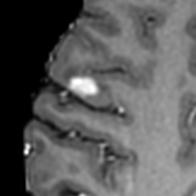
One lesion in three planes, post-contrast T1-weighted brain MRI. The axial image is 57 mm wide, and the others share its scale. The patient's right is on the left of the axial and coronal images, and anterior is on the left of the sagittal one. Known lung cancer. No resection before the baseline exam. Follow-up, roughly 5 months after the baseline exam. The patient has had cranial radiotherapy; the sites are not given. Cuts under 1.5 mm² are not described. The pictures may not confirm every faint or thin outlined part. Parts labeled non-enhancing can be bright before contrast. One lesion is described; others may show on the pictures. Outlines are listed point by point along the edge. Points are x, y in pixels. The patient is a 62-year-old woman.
Axial: 9 × 7 mm, outline 79,74 93,77 98,88 94,96 79,98 69,90 70,78.
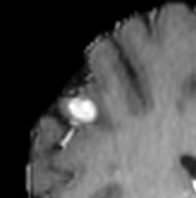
Coronal: 10 × 8 mm, outline 72,98 88,98 93,101 98,116 92,122 75,122 67,107 67,101.
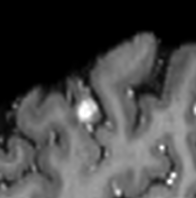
Sagittal: 8 × 7 mm, outline 82,98 94,100 98,106 96,116 90,122 80,122 74,114 76,102.
- The images show an enhancing lesion in the right frontal lobe.
- Overall size: 9 × 7 mm axially, 7 mm craniocaudally; volume 0.23 mL.